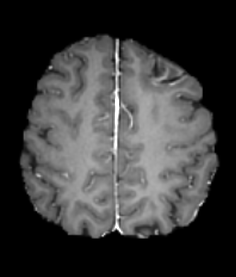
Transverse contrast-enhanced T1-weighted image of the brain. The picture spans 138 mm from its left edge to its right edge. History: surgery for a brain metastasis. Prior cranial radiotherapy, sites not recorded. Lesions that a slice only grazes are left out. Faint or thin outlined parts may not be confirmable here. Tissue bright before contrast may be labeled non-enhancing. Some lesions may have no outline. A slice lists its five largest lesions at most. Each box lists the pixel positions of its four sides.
Postoperative cavity in the left frontal lobe, 20 × 14 mm. Position: box left=153, top=57, right=183, bottom=85.